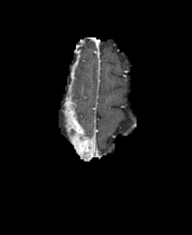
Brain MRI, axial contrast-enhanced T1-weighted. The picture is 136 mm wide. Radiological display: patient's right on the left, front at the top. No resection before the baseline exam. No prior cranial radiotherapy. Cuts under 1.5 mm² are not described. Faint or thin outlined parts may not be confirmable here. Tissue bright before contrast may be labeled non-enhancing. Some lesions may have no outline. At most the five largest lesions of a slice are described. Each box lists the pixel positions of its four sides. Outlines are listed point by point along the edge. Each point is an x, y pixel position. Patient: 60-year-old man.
Findings: Two lesions are outlined on this slice. A plaque-like enhancing deposit, 82 mm long and up to 12 mm thick, lies over the right frontoparietal region. It has a part labeled non-enhancing. Location in the picture: outline (77, 47) (77, 49) (80, 50) (80, 59) (75, 69) (75, 79) (72, 85) (72, 101) (77, 105) (75, 108) (77, 121) (85, 130) (85, 135) (91, 139) (90, 161) (80, 159) (65, 127) (67, 122) (64, 115) (66, 109) (64, 103) (69, 91) (68, 86) (72, 81) (70, 77) (72, 66) (77, 58). A metastatic lesion at the surface of the right frontal lobe measures 3 mm. In the picture: box left=81, top=40, right=85, bottom=43.
Impression: Multiple brain metastases.